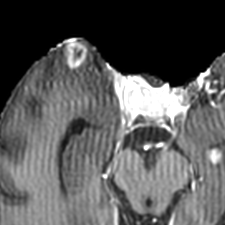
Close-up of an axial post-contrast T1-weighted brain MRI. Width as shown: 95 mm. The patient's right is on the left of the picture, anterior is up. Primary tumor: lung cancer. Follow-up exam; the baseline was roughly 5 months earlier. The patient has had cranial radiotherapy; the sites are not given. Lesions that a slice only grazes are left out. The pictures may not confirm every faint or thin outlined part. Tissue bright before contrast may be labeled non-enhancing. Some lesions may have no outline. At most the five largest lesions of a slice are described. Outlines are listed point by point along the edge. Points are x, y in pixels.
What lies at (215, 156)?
In the left cerebral hemisphere there is an enhancing metastasis, 7 × 6 mm.
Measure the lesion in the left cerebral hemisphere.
About 7 × 6 mm.